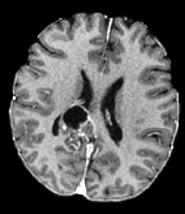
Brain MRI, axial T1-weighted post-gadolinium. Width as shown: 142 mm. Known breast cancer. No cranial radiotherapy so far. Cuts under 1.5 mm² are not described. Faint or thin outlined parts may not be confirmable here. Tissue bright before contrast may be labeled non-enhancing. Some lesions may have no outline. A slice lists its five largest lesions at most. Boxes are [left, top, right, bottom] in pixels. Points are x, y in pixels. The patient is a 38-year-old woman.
There is a surgical cavity in the right cerebral hemisphere, 36 × 28 mm on this slice. Position: box [61, 104, 95, 150]. There is enhancement along the surgical cavity in the right cerebral hemisphere, measuring 5 × 4 mm. Position: box [62, 125, 67, 131]. Enhancement along the surgical cavity, 12 × 8 mm in two parts, lies in the right parieto-occipital region. Position: parts at box [67, 147, 73, 153] and box [71, 141, 80, 151]. There is enhancing tissue at the cavity margin in the right parietal lobe, measuring 3 mm. Position: box [70, 138, 73, 141]. There is enhancing tissue at the cavity margin near the midline, measuring 12 × 3 mm. In the picture: (90, 118).